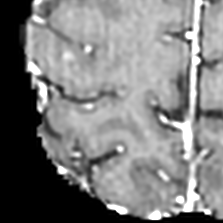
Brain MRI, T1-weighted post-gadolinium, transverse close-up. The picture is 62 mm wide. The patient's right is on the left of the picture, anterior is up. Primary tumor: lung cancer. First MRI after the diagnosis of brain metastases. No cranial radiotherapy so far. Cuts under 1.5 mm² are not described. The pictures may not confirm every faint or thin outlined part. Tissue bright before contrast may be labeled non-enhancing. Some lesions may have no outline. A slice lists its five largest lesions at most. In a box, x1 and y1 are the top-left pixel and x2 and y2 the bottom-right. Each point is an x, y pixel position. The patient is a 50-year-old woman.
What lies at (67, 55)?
In the right frontoparietal region there is an enhancing nodule, 4 mm.
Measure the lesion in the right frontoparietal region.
About 4 mm.